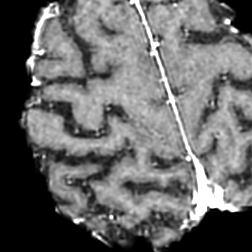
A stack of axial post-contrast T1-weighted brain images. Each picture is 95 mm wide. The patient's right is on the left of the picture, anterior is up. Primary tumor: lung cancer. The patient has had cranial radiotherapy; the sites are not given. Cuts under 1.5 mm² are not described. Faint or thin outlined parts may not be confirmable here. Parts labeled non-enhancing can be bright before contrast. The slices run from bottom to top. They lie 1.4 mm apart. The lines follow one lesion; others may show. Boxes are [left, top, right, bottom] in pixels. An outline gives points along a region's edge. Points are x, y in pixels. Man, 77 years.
Slice 1: the lesion has no outline here.
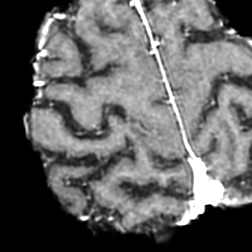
Slice 2: 5 mm, faint, box [139, 128, 150, 135].
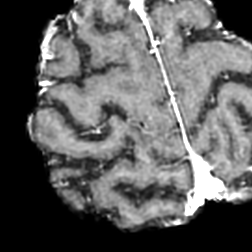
Slice 3: 3 mm, faint, box [141, 129, 149, 134].
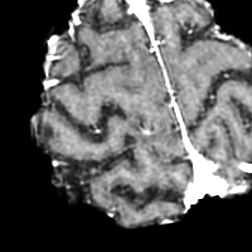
Slice 4: 7 × 6 mm in two parts, parts at box [140, 127, 156, 137] and box [152, 122, 158, 128].
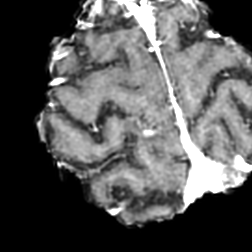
Slice 5: 9 × 5 mm, outline 138,121 141,121 145,128 152,128 158,131 152,137 143,137 143,134 137,122.
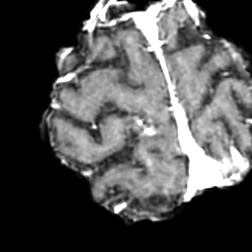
Slice 6: 8 × 5 mm, box [138, 120, 156, 137].
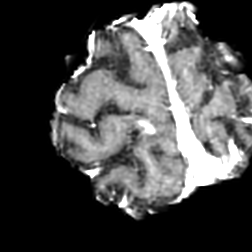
Slice 7: 9 × 6 mm, box [135, 118, 156, 136].
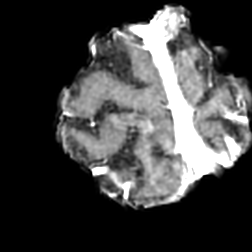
Slice 8: 6 × 5 mm, box [143, 120, 154, 134].
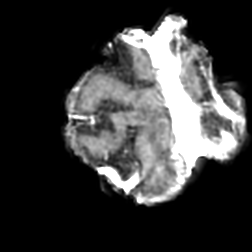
Slice 9: the lesion has no outline here.
The images show an enhancing nodule in the right frontoparietal region. Overall size: 9 × 6 mm axially, 10 mm craniocaudally; volume 0.16 mL.